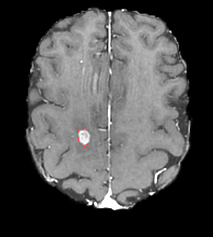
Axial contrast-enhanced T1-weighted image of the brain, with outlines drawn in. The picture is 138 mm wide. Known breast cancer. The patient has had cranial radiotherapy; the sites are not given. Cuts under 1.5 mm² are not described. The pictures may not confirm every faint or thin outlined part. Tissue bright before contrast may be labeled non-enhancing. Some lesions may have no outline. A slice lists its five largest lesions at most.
Red: tumor.
- An enhancing lesion, 11 × 9 mm, lies in the right frontal lobe.